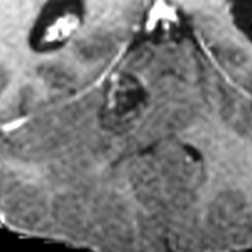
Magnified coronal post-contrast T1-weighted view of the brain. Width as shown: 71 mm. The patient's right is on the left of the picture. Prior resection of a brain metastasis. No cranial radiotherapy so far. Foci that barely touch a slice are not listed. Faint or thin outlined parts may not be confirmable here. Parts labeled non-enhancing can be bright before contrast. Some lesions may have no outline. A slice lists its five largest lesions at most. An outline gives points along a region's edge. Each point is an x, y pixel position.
A resection cavity of 16 × 14 mm lies in the right cerebellar hemisphere. Position: outline 140,57 144,58 144,69 154,75 154,95 139,111 115,109 104,93 111,68 120,59.